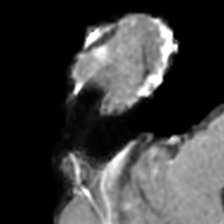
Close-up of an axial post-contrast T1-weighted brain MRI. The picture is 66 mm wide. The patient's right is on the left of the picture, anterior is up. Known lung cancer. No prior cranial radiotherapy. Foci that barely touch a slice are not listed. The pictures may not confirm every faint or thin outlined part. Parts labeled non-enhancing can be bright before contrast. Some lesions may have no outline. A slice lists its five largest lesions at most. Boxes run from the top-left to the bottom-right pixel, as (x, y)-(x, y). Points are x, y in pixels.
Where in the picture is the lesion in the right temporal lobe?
Box (94, 47)-(106, 59).
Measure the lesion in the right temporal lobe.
About 4 mm.